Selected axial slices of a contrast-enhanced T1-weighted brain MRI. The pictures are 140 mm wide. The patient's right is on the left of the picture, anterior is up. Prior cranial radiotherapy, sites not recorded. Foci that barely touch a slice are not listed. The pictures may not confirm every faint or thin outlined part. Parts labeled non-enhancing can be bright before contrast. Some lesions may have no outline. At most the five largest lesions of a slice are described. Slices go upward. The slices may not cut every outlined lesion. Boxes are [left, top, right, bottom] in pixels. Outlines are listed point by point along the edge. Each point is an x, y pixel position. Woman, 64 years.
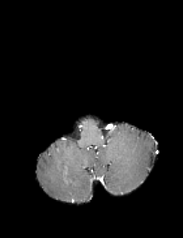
Slice 1: No metastasis is outlined at this level.
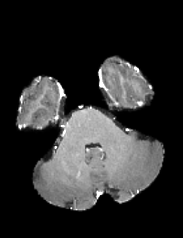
Slice 2: Enhancing tissue at the cavity margin in the left cerebellar hemisphere, 8 × 4 mm in two parts, parts at box [106, 191, 109, 194] and box [109, 184, 113, 188]; enhancement along the surgical cavity over the left temporal region, 7 × 5 mm, outline 143,93 150,93 145,96 145,100 142,99; surgical cavity in the left temporal lobe, 8 × 6 mm; surgical cavity in the left cerebellar hemisphere, 14 × 10 mm.
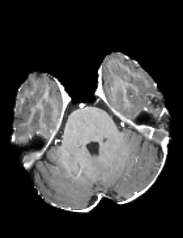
Slice 3: Enhancing tissue at the cavity margin over the left temporal region, 12 mm from end to end in three parts, parts at outline 148,93 157,94 158,96 161,99 156,97 154,97 151,100 151,97 152,97 150,95 146,95 and outline 148,97 149,99 151,101 151,104 148,103 and outline 155,100 157,100 157,102 155,102; surgical cavity in the left temporal lobe, 16 × 9 mm.
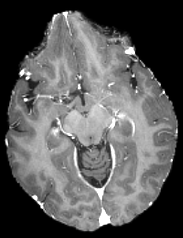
Slice 4: No lesion marked on this slice.
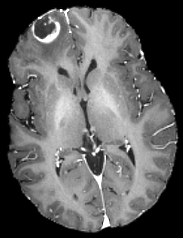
Slice 5: Centrally non-enhancing metastasis in the right frontal lobe, 23 × 20 mm.
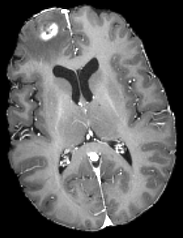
Slice 6: Ring-enhancing lesion in the right frontal lobe, 19 × 16 mm.
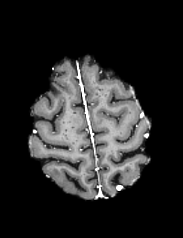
Slice 7: No metastasis is outlined at this level.
{"metastasis": "single, 23 × 20 mm in the right frontal lobe, 4.0 mL", "cavity": "in the left temporal lobe, 16 × 9 mm, with 0.28 mL of enhancing tissue at its margin", "cavity 2": "in the left cerebellar hemisphere, 14 × 10 mm, with 0.12 mL of enhancing tissue at its margin", "cavity 3": "near the tentorium on the right, 8 × 6 mm, with no outlined tumor touching it"}